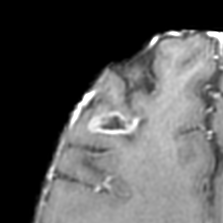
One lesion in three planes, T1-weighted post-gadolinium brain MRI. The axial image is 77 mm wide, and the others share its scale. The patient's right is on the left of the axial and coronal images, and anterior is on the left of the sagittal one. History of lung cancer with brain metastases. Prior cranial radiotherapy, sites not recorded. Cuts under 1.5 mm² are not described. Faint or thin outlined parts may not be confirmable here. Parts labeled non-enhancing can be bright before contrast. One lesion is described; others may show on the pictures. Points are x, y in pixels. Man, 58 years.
Axial: 19 mm long and up to 5 mm thick, (97, 116).
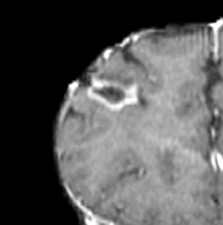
Coronal: 19 mm long and up to 5 mm thick, (131, 98).
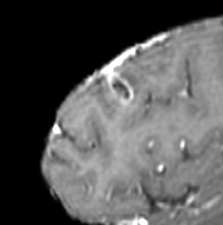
Sagittal: 14 mm long and up to 3 mm thick, (111, 76).
The images show enhancement along the surgical cavity in the right frontal lobe. It extends over 19 mm in the axial plane and 13 mm in height; volume 0.73 mL.